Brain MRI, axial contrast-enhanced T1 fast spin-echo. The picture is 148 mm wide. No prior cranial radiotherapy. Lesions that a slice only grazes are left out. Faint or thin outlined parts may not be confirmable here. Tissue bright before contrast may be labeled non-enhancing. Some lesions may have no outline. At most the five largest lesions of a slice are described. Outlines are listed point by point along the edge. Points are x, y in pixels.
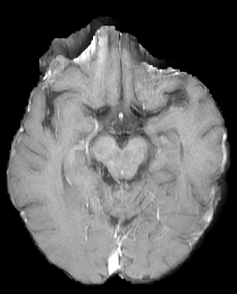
- In the left occipital lobe there is a faint lesion, 10 × 9 mm. Position: outline 150,268 150,271 151,272 153,271 153,277 149,282 141,282 140,281 141,278 145,281 146,281 149,278 149,274 150,273 149,272 147,274 146,272 146,273 144,273 141,276 141,277 139,277 139,273.